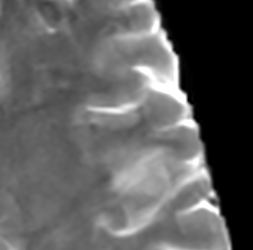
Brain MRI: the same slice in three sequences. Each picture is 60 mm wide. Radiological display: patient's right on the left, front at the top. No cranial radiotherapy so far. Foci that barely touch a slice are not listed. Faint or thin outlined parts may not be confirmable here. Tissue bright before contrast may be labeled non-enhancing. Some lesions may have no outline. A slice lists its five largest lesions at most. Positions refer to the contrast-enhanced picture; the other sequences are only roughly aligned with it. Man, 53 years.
T2-weighted image.
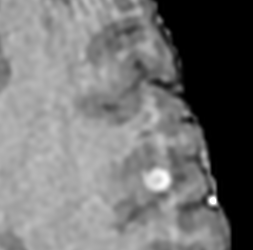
T1-weighted post-gadolinium image.
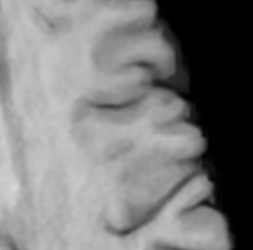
Pre-contrast T1-weighted image.
{"lesion 1": "enhancing nodule in the left frontoparietal region, 8 × 7 mm, edema 17 × 14 mm"}